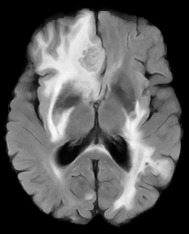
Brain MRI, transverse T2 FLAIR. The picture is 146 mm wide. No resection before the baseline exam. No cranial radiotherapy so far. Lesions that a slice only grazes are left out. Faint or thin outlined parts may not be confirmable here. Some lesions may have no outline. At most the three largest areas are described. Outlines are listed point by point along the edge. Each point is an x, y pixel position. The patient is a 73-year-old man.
- Bright signal of 105 × 58 mm, in keeping with edema, joins three lesions; the largest, 24 × 18 mm, lies near the midline. Extent of the bright signal: (65, 61).
- Confluent edema of 88 × 45 mm surrounds three lesions, the largest 12 × 3 mm in the left temporoparietal region. Extent of the bright signal: outline 136,101 146,109 139,125 142,140 155,149 153,157 156,160 168,160 170,175 162,178 159,174 153,174 146,162 145,172 138,175 139,180 135,184 137,191 133,208 127,210 122,206 113,212 114,202 124,190 122,183 125,176 132,168 130,146 123,129 126,115 133,120 137,116 134,110.
- Bright signal of 6 × 4 mm, in keeping with edema, lies around a 3 mm lesion in the paramedian parieto-occipital region. Extent of the bright signal: outline 90,193 94,194 93,198 87,199 87,195.